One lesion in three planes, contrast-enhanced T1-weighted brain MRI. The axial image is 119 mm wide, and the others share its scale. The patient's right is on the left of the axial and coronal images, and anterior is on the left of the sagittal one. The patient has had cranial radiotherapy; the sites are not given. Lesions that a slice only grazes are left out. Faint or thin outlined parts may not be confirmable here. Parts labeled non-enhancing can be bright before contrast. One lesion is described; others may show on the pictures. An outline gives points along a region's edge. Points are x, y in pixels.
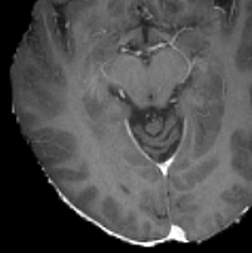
Axial: 59 mm long and up to 3 mm thick, outline (49, 178) (71, 200) (75, 201) (76, 205) (86, 215) (94, 217) (95, 220) (99, 221) (102, 225) (109, 227) (115, 233) (120, 233) (122, 236) (127, 236) (132, 240) (144, 240) (147, 242) (156, 241) (156, 245) (152, 247) (131, 245) (128, 241) (124, 241) (122, 238) (116, 238) (113, 233) (111, 236) (105, 233) (93, 223) (81, 218) (72, 208) (62, 201) (56, 190) (50, 185).
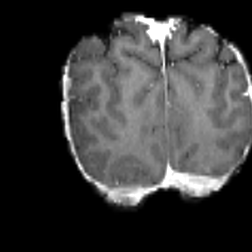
Coronal: 76 mm from end to end in three parts, parts at outline (71, 58) (74, 59) (71, 62) (71, 72) (68, 75) (71, 81) (71, 91) (68, 95) (70, 108) (68, 110) (70, 112) (71, 127) (76, 133) (74, 145) (79, 151) (82, 166) (89, 174) (90, 182) (82, 177) (81, 171) (76, 165) (74, 157) (71, 155) (68, 137) (65, 134) (64, 75) (65, 64) and outline (98, 185) (104, 185) (105, 186) (105, 189) (103, 192) (99, 191) (99, 190) (97, 189) (97, 186) and outline (110, 194) (144, 194) (145, 198) (136, 207) (117, 207) (113, 201) (105, 200).
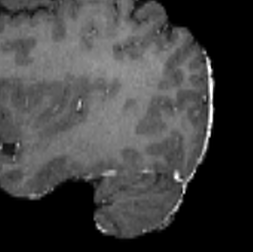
Sagittal: 79 mm from end to end in three parts, parts at outline (170, 218) (171, 219) (171, 221) (168, 221) (168, 219) and outline (181, 194) (183, 195) (183, 203) (178, 209) (177, 212) (176, 212) (174, 215) (171, 215) (171, 210) (173, 208) (174, 204) (178, 199) (178, 195) and outline (204, 58) (211, 61) (213, 72) (213, 127) (211, 137) (208, 140) (207, 151) (204, 154) (202, 164) (198, 166) (196, 173) (193, 175) (193, 179) (188, 175) (188, 169) (193, 166) (193, 162) (200, 154) (203, 146) (202, 132) (206, 128) (208, 118) (208, 101) (206, 98) (208, 74) (203, 68) (206, 62).
There is a thin, surface-based enhancing metastasis on the right. It extends over 59 mm in the axial plane and 80 mm in height; volume 6.1 mL.